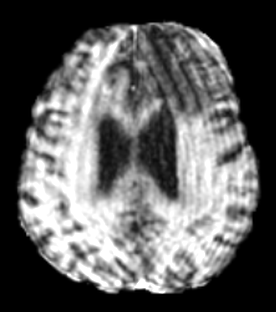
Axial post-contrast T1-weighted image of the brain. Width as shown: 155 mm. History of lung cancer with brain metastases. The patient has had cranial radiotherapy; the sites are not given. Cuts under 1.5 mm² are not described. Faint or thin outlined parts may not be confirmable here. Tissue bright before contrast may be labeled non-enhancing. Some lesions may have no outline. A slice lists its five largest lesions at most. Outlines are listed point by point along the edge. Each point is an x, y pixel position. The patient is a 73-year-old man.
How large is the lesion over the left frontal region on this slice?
About 40 mm long and up to 4 mm thick.
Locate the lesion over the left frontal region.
Outline 185,26 203,35 203,39 208,45 212,46 215,51 219,51 229,73 233,76 232,80 225,78 220,63 215,56 210,55 200,43 194,39 195,36 184,29.